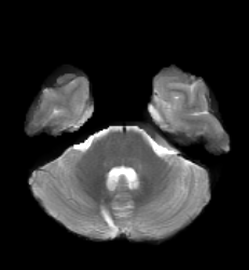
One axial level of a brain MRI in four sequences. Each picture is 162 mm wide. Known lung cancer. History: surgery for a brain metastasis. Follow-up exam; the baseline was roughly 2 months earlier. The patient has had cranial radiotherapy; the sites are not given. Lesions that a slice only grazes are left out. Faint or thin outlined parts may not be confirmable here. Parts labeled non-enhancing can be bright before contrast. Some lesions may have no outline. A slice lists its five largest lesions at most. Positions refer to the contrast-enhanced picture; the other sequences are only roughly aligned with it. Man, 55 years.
T2-weighted image.
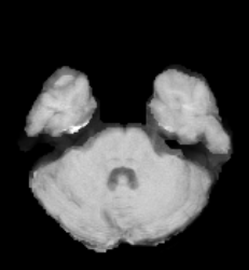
Pre-contrast T1-weighted image.
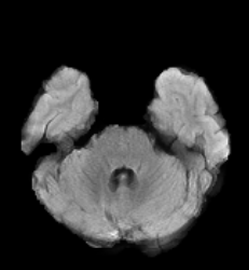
T2 FLAIR image.
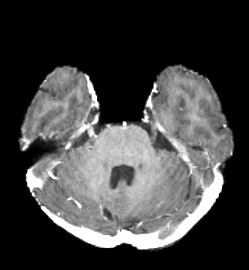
Contrast-enhanced T1-weighted image.
- A resection cavity of 16 × 9 mm lies in the right posterior fossa.
- On the right there is a metastasis, 8 × 6 mm. There is no edema around it at this level.